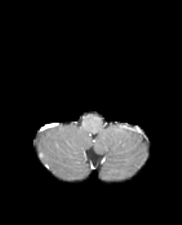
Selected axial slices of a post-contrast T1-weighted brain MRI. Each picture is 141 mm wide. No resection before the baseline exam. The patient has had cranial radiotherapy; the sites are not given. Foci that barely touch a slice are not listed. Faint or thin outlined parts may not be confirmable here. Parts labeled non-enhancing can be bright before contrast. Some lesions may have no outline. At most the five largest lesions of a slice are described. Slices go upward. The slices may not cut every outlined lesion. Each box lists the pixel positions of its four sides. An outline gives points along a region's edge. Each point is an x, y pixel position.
Slice 1: Metastasis in the right cerebellar hemisphere, 5 mm, (40, 154).
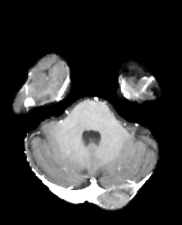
Slice 2: Enhancing nodule in the right temporal lobe, 10 × 7 mm, (28, 102).
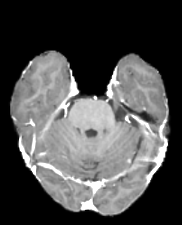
Slice 3: Enhancing lesion near the tentorium on the left, 4 mm, (129, 160).
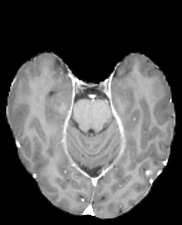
Slice 4: Enhancing lesion in the left temporo-occipital region, 5 mm, (147, 172).
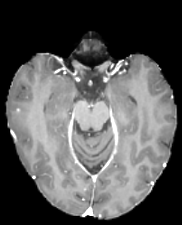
Slice 5: Enhancing metastasis in the right temporal lobe, 4 mm, (18, 109); metastatic lesion near the midline, 3 mm, (85, 187); enhancing metastasis in the paramedian occipital region, 3 mm, (100, 215).
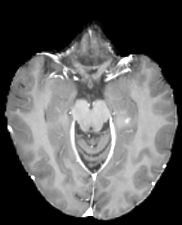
Slice 6: Metastasis in the left cerebral hemisphere, 5 × 4 mm, (127, 120).
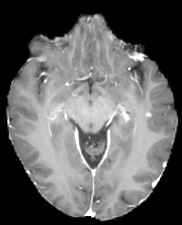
Slice 7: Enhancing nodule in the left temporal lobe, 6 × 5 mm, (148, 114).
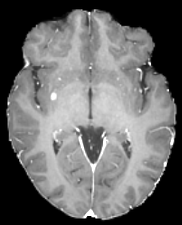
Slice 8: Metastasis in the right deep gray matter, 7 × 6 mm, (53, 96).
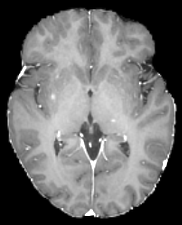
Slice 9: Enhancing metastasis in the right deep gray matter, 4 mm, (53, 97); poorly enhancing lesion in the left deep gray matter, 4 mm, (113, 120).
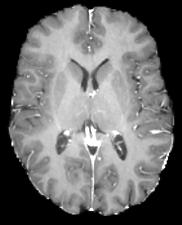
Slice 10: Enhancing nodule near the midline, 3 mm, (98, 156).
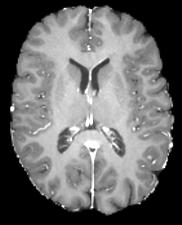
Slice 11: Enhancing nodule in the left temporoparietal region, 4 mm, (149, 157).
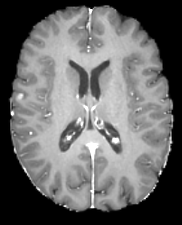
Slice 12: Enhancing metastasis in the right frontoparietal region, 6 × 5 mm, (20, 95).
Outlined metastases on these slices: 14. The largest by volume, 10 × 7 mm, is in the right temporal lobe.